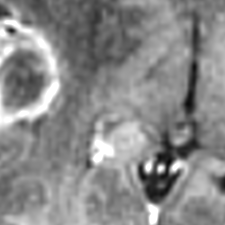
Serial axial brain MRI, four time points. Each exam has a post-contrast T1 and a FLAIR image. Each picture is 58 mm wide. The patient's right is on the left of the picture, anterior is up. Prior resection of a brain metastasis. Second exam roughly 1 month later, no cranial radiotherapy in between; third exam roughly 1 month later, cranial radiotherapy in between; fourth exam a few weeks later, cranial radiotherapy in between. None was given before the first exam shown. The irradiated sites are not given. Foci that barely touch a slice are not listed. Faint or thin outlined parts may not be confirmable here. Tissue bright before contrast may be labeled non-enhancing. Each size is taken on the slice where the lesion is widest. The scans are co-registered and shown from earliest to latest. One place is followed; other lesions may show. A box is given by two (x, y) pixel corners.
First exam: 12 × 7 mm, 0.46 mL, box (107, 122)-(147, 159).
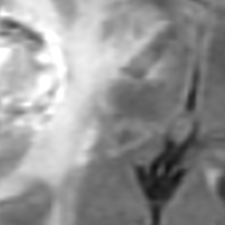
First exam, FLAIR: edema 64 × 51 mm at this level.
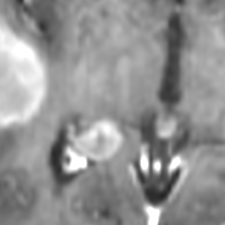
Second exam: 16 × 11 mm, 0.94 mL, box (70, 119)-(122, 166).
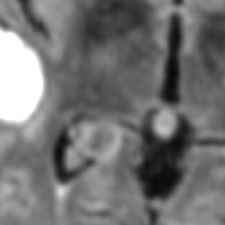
Second exam, FLAIR image.
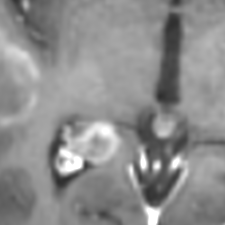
Third exam: 15 × 10 mm, 1.0 mL, box (67, 122)-(122, 163).
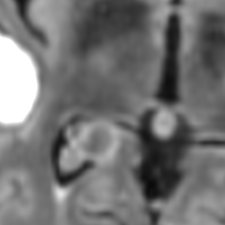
Third exam, FLAIR image.
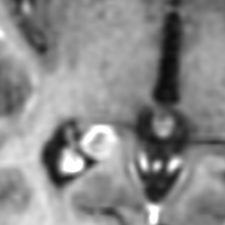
Fourth exam: 10 × 10 mm, 0.44 mL, box (84, 125)-(120, 161).
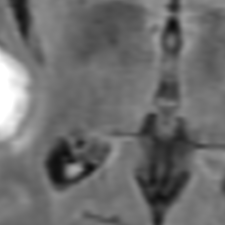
Fourth exam, FLAIR: no edema outlined at this level.
The images follow a metastasis in the right cerebral hemisphere. On the second exam, it is larger: 16 mm, previously 12 mm. On the third exam, it is about the same size (16 and 15 mm). On the fourth exam, it has shrunk from 15 to 10 mm.